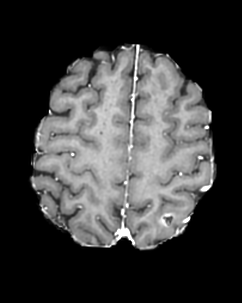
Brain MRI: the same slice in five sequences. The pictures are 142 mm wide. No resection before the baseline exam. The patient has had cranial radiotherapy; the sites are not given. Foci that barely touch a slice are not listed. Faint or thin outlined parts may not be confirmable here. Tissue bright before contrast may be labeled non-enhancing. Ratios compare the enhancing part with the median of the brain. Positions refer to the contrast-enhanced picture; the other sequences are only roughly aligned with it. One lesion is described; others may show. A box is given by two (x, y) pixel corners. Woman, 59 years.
Post-contrast T1-weighted image.
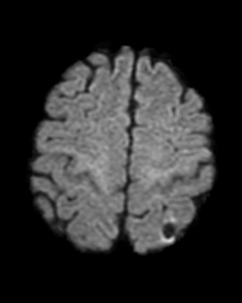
Diffusion-weighted image.
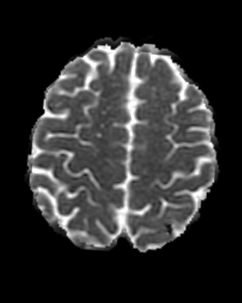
ADC map.
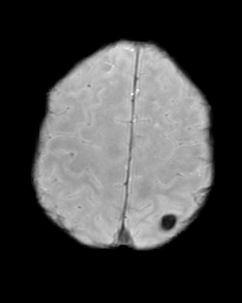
Susceptibility-weighted image.
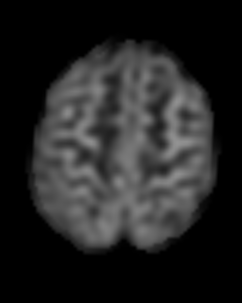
ASL perfusion image.
Findings: In the left parietal lobe there is an enhancing metastasis, 11 × 9 mm. Its center does not enhance. In the picture: box (158, 213)-(176, 228). The ADC of the enhancing part is about 1.0 times that of brain. The ASL signal of the enhancing part is about 0.8 times that of brain.